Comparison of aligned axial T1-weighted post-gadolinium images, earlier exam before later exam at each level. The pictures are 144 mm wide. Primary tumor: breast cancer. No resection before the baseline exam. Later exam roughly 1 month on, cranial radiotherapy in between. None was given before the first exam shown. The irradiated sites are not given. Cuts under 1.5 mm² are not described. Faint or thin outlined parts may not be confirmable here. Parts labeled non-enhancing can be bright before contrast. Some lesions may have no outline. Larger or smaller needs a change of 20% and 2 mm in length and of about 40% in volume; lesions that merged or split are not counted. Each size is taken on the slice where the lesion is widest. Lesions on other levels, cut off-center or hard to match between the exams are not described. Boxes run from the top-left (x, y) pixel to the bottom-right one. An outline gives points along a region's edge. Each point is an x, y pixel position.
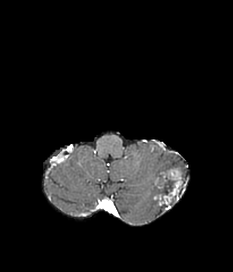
Level 1, earlier: lesion in the left cerebellar hemisphere, 28 mm, box (152, 167) to (184, 207).
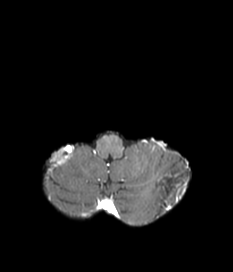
Level 1, later: the lesion in the left cerebellar hemisphere has a volume of 0.54 mL, previously 3.5 mL, largest parts at box (158, 176) to (163, 181) and box (162, 185) to (166, 191) and outline 160,194 164,198 166,198 167,199 167,200 169,202 170,202 170,205 166,205 164,203 164,202 161,198.
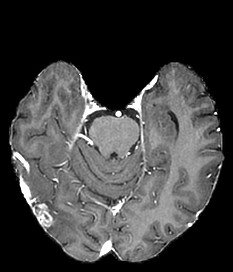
Level 2, earlier: lesion near the tentorium on the right, 19 mm, box (33, 203) to (56, 229).
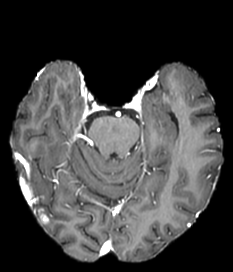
Level 2, later: the lesion near the tentorium on the right has shrunk from 19 to 11 mm (volume 1.5 to 0.30 mL), box (37, 209) to (50, 225).
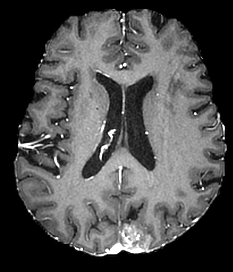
Level 3, earlier: lesion in the left parieto-occipital region, 23 mm, box (120, 223) to (152, 253).
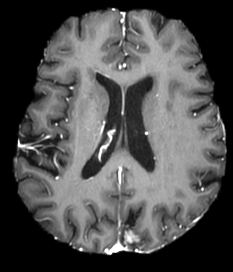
Level 3, later: the lesion in the left parieto-occipital region has a volume of 0.83 mL, previously 4.0 mL, parts at box (124, 230) to (141, 245) and box (139, 244) to (146, 250).
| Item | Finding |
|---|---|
| Changes | one smaller |